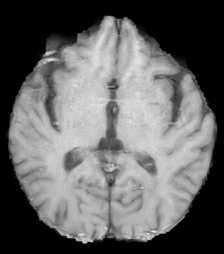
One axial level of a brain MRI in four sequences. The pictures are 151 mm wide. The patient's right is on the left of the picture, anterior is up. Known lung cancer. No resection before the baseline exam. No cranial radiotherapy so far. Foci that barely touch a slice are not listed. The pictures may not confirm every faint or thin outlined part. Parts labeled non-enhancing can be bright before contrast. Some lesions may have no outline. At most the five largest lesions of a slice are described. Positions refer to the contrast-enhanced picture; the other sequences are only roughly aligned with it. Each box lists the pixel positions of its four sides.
Unenhanced T1-weighted image.
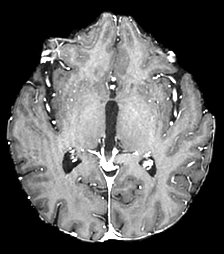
T1-weighted post-gadolinium image.
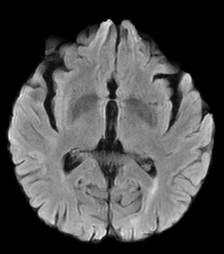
T2 FLAIR image.
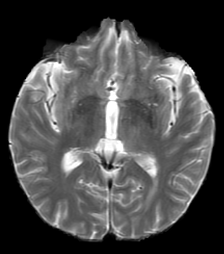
T2-weighted image.
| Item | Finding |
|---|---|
| Lesion 1 | lesion in the right temporal lobe, 12 × 9 mm; box left=29, top=148, right=43, bottom=164 |